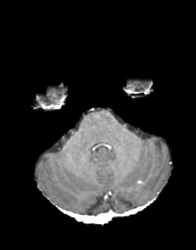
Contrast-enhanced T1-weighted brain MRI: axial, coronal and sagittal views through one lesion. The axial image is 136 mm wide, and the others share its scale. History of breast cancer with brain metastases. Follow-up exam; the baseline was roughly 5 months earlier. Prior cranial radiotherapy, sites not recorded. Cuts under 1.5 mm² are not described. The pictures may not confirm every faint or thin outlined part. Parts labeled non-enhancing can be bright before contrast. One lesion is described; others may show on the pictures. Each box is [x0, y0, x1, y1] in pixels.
Axial: 4 mm, box [137, 180, 143, 184].
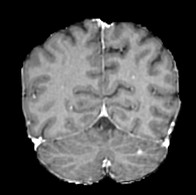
Coronal: 4 mm, box [137, 149, 143, 155].
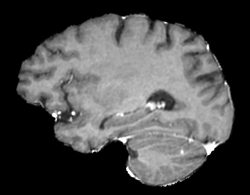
Sagittal: 5 × 3 mm, box [180, 149, 184, 156].
{"lesion": "enhancing lesion in the left cerebellar hemisphere", "size": "4 mm axial, 5 mm high, 0.03 mL"}